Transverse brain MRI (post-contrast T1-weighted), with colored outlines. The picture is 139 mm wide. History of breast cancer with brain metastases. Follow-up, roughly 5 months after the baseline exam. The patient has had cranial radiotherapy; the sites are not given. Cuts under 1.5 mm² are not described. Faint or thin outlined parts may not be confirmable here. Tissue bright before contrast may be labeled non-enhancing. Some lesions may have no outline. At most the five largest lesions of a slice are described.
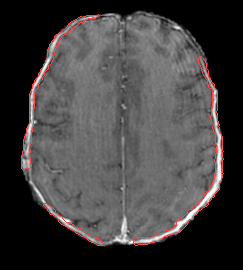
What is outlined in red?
A thin, surface-based enhancing metastasis, 132 mm from end to end in two parts, lies over the right cerebral hemisphere. There is a plaque-like enhancing deposit over the left cerebral hemisphere, measuring 114 mm long and up to 5 mm thick.